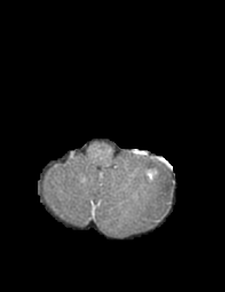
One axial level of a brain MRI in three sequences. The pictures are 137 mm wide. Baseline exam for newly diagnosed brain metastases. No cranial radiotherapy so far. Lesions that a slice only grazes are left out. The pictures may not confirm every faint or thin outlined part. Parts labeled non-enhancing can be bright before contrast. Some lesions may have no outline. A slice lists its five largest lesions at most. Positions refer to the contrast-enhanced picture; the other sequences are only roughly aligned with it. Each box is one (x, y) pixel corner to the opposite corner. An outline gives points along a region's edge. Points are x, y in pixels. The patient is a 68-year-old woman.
T1-weighted post-gadolinium image.
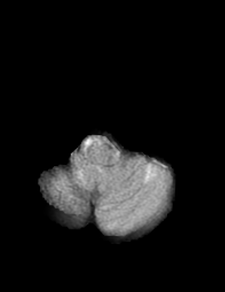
FLAIR image.
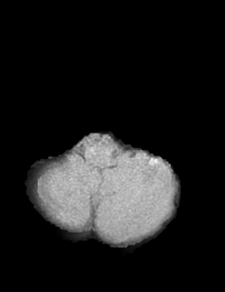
Pre-contrast T1-weighted image.
- Two lesions are outlined on this slice.
- In the right medial cerebellum there is a poorly enhancing lesion, 3 mm. Bright T2/FLAIR signal (edema) of 8 × 5 mm surrounds it. Position: box (81, 177) to (86, 182).
- In the left cerebellar hemisphere there is an enhancing metastasis, 9 × 7 mm. Edema of 6 × 4 mm is outlined next to it on this slice. Location in the picture: outline 148,167 159,169 152,182 145,175.